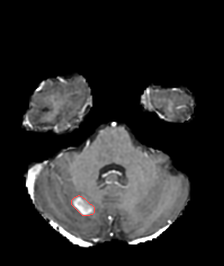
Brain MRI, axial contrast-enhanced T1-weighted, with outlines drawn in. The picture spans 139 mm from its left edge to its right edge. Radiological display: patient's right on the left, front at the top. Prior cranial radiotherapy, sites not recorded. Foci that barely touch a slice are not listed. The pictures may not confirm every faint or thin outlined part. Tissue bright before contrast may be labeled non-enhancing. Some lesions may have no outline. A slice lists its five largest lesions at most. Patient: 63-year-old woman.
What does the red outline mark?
An enhancing metastasis in the right cerebellar hemisphere measures 16 × 10 mm.